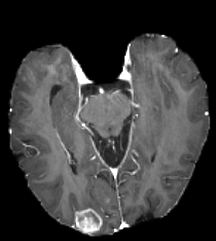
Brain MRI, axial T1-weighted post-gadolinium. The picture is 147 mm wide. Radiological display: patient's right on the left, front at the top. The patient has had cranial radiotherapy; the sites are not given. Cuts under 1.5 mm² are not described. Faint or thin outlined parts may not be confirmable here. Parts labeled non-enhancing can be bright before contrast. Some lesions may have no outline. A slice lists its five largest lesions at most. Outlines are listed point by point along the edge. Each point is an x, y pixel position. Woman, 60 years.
A lesion in the right parieto-occipital region measures 21 × 18 mm. It has a part labeled non-enhancing. Location in the picture: outline (86, 209) (94, 209) (103, 217) (103, 226) (94, 234) (82, 233) (75, 224) (75, 211). In the right parieto-occipital region there is a poorly enhancing lesion, 6 × 5 mm. In the picture: outline (106, 196) (110, 199) (110, 202) (106, 204) (103, 201).